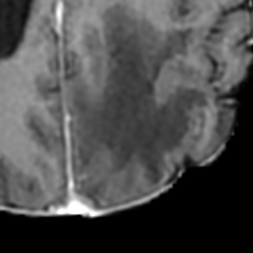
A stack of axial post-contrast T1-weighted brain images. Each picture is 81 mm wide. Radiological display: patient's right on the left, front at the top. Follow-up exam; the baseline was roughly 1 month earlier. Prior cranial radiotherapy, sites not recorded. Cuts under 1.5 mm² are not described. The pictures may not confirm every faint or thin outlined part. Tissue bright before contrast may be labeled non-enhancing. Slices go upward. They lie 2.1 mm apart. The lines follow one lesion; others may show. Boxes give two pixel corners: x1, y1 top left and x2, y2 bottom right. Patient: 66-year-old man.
Slice 1: the lesion has no outline here.
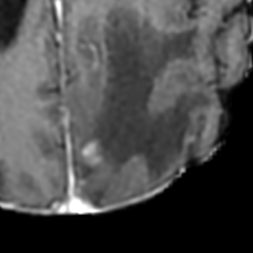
Slice 2: 9 × 8 mm, box x1=80 y1=140 x2=103 y2=166.
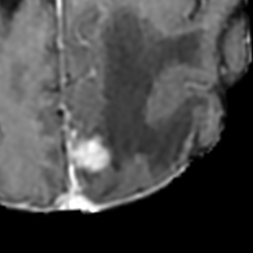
Slice 3: 13 × 12 mm, box x1=72 y1=136 x2=111 y2=173.
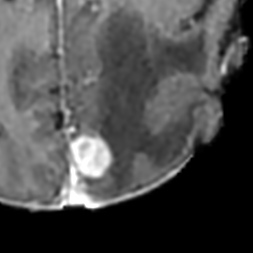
Slice 4: 16 × 14 mm, box x1=72 y1=131 x2=111 y2=177.
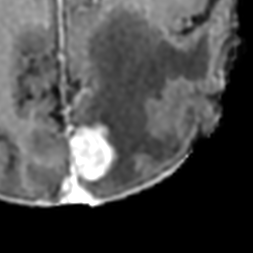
Slice 5: 19 × 16 mm, box x1=70 y1=124 x2=116 y2=182.
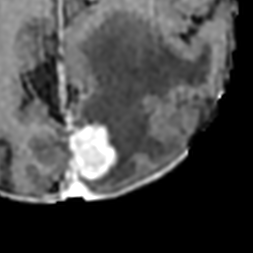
Slice 6: 19 × 16 mm, box x1=69 y1=124 x2=118 y2=182.
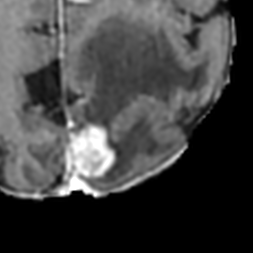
Slice 7: 18 × 16 mm, box x1=72 y1=124 x2=116 y2=177.
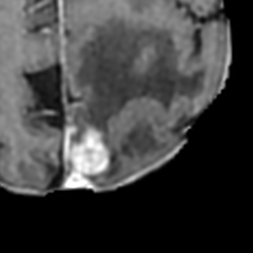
Slice 8: 16 × 12 mm, box x1=72 y1=127 x2=109 y2=175.
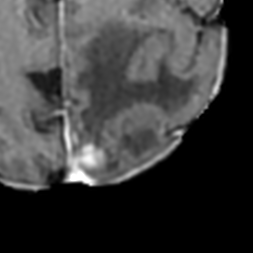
Slice 9: 10 × 9 mm, box x1=76 y1=140 x2=105 y2=169.
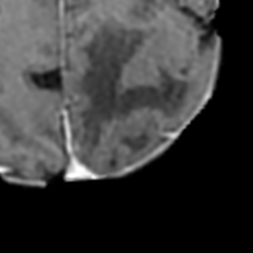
Slice 10: the lesion has no outline here.
There is an enhancing metastasis in the left parietal lobe. Overall size: 19 × 16 mm axially, 17 mm craniocaudally; volume 2.2 mL.